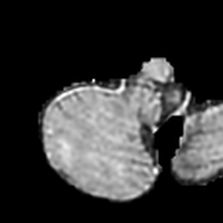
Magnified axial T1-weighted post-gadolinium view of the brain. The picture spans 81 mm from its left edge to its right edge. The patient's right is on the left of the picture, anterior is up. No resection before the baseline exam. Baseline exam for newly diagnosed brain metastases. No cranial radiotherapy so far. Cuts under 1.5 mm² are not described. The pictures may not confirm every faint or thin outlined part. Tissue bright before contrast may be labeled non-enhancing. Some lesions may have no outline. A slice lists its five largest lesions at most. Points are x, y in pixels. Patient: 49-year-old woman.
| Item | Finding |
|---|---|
| Lesion 1 | enhancing lesion in the right cerebellar hemisphere, 11 × 6 mm; (64, 150) |